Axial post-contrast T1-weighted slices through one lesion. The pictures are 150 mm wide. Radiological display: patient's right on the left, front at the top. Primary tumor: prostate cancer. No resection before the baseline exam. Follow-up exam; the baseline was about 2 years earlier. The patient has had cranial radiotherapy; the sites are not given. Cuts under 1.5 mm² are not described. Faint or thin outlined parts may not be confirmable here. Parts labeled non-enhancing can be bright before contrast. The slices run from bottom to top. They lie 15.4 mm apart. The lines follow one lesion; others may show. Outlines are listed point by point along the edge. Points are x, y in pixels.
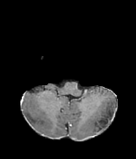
Slice 1: the lesion has no outline here.
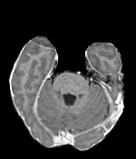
Slice 2: 136 mm from end to end in six parts, largest parts at (12, 87) and outline (114, 122) (116, 123) (112, 127) and outline (121, 64) (123, 64) (123, 66) (122, 66) (121, 67) (121, 69) (119, 69) (119, 66) (120, 66).
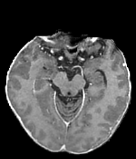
Slice 3: 141 mm from end to end in four parts, largest parts at outline (5, 85) (7, 85) (7, 92) (9, 95) (10, 101) (12, 102) (16, 111) (18, 112) (22, 122) (26, 125) (26, 127) (32, 133) (33, 136) (42, 145) (50, 149) (59, 150) (59, 152) (48, 151) (47, 149) (41, 147) (35, 143) (26, 131) (22, 128) (22, 125) (19, 120) (17, 119) (15, 114) (13, 113) (13, 111) (9, 106) (8, 101) (6, 99) and outline (32, 39) (34, 39) (34, 41) (33, 41) (15, 60) (15, 64) (12, 68) (11, 73) (9, 74) (9, 80) (6, 81) (7, 72) (10, 67) (10, 65) (13, 61) (13, 59) (15, 58) (15, 56) (19, 52) (22, 47) (23, 47) (28, 41) (30, 41) and (112, 129).
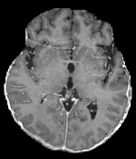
Slice 4: 143 mm from end to end in five parts, largest parts at (38, 139) and (118, 125) and (124, 66).
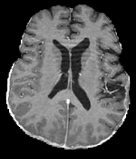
Slice 5: 146 mm from end to end in four parts, largest parts at outline (14, 64) (13, 71) (10, 76) (9, 105) (11, 110) (15, 112) (14, 115) (16, 120) (18, 121) (21, 126) (24, 127) (25, 129) (28, 129) (31, 133) (35, 135) (45, 137) (45, 139) (49, 140) (50, 142) (58, 143) (60, 144) (60, 148) (49, 145) (41, 140) (37, 140) (36, 138) (30, 137) (27, 135) (16, 124) (13, 118) (10, 115) (6, 103) (6, 92) (7, 91) (7, 79) and outline (19, 45) (21, 45) (21, 48) (19, 49) and (127, 98).
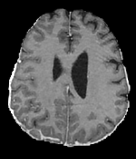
Slice 6: 147 mm from end to end in five parts, largest parts at outline (18, 58) (21, 62) (17, 65) (15, 78) (13, 80) (14, 83) (11, 86) (11, 88) (14, 91) (11, 93) (10, 104) (15, 110) (15, 115) (22, 125) (25, 127) (37, 127) (41, 130) (41, 135) (33, 134) (32, 135) (36, 138) (43, 137) (45, 140) (35, 140) (24, 132) (13, 119) (13, 115) (8, 108) (9, 79) (13, 70) (15, 69) (15, 64) and (128, 105) and outline (124, 66) (125, 67) (126, 68) (126, 71) (127, 72) (127, 75) (128, 76) (128, 80) (129, 81) (129, 84) (130, 85) (130, 92) (128, 93) (128, 86) (127, 85) (127, 82) (126, 81) (126, 79) (125, 78) (125, 72) (124, 71).
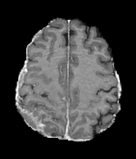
Slice 7: 135 mm from end to end in 16 parts, largest parts at outline (22, 70) (22, 73) (24, 74) (24, 83) (22, 84) (22, 87) (18, 92) (19, 94) (16, 97) (18, 98) (17, 103) (34, 114) (41, 121) (43, 127) (45, 128) (46, 134) (56, 137) (59, 136) (60, 140) (58, 138) (47, 138) (41, 135) (36, 130) (32, 130) (28, 127) (24, 119) (17, 112) (15, 105) (15, 89) (18, 75) and outline (38, 31) (40, 31) (40, 34) (38, 34) (37, 35) (37, 37) (34, 39) (34, 43) (32, 44) (32, 47) (27, 47) (28, 43) (29, 43) (32, 40) (32, 37) (33, 37) and outline (115, 70) (119, 74) (119, 79) (121, 81) (121, 96) (119, 96) (119, 92) (117, 90) (118, 83) (116, 75) (114, 73).
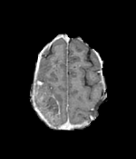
Slice 8: 108 mm from end to end in five parts, largest parts at outline (58, 34) (62, 35) (58, 42) (54, 43) (49, 50) (45, 51) (43, 58) (41, 59) (39, 70) (37, 72) (35, 79) (38, 90) (42, 93) (52, 95) (58, 100) (60, 104) (60, 130) (54, 130) (51, 129) (35, 112) (34, 107) (30, 102) (30, 98) (32, 97) (30, 96) (30, 91) (32, 90) (32, 84) (34, 82) (34, 73) (38, 55) (43, 47) (50, 43) and outline (89, 119) (93, 119) (93, 121) (88, 126) (86, 126) (83, 129) (75, 129) (72, 130) (72, 126) (73, 125) (77, 126) (79, 123) (82, 124) (83, 123) (87, 123) and outline (93, 49) (100, 55) (100, 58) (102, 59) (102, 73) (104, 75) (104, 80) (106, 82) (106, 92) (107, 94) (104, 93) (104, 88) (102, 87) (102, 81) (100, 79) (100, 75) (98, 74) (98, 70) (100, 69) (100, 61) (98, 60) (98, 57) (96, 54) (92, 51).
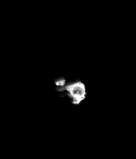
Slice 9: 35 mm from end to end in three parts, parts at outline (57, 81) (59, 81) (59, 85) (56, 85) and outline (77, 83) (83, 83) (83, 84) (85, 85) (85, 92) (83, 92) (83, 90) (82, 89) (81, 90) (81, 92) (79, 92) and outline (79, 96) (83, 97) (83, 100) (81, 100) (77, 104) (77, 98).
- There is a sheet-like enhancing lesion on both sides of the midline.
- It extends over 147 mm in the axial plane and 125 mm in height; volume 96 mL.